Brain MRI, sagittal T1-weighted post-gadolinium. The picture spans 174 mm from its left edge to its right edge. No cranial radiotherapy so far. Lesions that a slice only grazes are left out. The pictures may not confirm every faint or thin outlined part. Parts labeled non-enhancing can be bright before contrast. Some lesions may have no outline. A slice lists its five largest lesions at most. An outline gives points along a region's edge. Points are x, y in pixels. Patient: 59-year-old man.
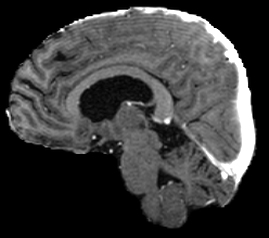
There is a thin, surface-based enhancing metastasis over the right frontal region, measuring 9 × 4 mm. Location in the picture: outline 8,110 11,111 11,123 9,124 9,119 5,112.